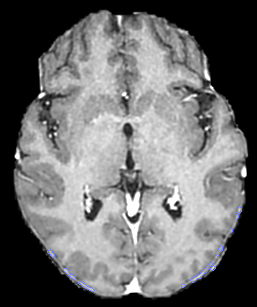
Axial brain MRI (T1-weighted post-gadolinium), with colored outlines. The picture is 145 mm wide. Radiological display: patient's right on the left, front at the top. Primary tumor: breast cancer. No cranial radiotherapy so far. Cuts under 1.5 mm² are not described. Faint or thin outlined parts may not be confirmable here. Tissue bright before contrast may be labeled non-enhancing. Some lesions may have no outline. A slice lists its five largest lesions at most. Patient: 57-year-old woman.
Blue: tumor.
There is a thin, surface-based enhancing metastasis over the right parieto-occipital region, measuring 34 mm from end to end in three parts. There is a thin, surface-based enhancing metastasis over the left parieto-occipital region, measuring 32 mm from end to end in four parts. Its enhancement is faint at this level. A poorly enhancing lesion in the left cerebral hemisphere measures 2 mm. A faint lesion in the left temporal lobe measures 7 × 2 mm in two parts.